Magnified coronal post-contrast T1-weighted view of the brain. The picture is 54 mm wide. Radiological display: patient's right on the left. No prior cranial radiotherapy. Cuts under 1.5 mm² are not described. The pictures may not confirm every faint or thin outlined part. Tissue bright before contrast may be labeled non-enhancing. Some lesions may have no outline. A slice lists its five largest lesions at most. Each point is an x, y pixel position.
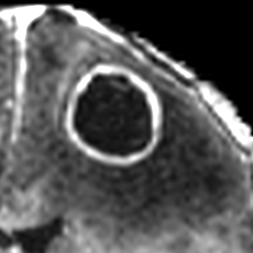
Findings: A ring-enhancing lesion, 23 × 22 mm, lies in the left frontal lobe. It enhances as a rim around a non-enhancing center. Position: (112, 116).
Impression: Largely non-enhancing metastasis in the left frontal lobe.